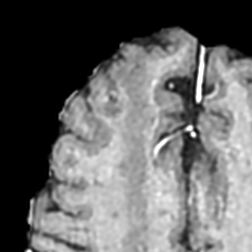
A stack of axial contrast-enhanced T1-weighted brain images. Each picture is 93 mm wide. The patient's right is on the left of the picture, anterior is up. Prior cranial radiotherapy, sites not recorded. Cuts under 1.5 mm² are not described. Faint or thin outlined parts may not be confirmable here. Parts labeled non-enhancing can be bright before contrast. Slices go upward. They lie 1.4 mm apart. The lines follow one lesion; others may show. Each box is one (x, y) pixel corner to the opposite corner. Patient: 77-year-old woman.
Slice 1: the lesion has no outline here.
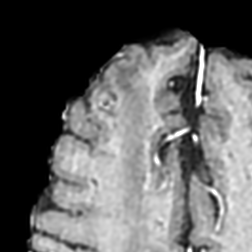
Slice 2: 9 × 8 mm, with a non-enhancing core, box (100, 89) to (123, 110).
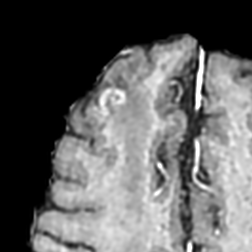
Slice 3: 12 × 10 mm, with a non-enhancing core, box (98, 87) to (127, 114).
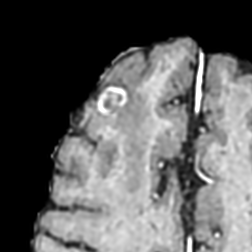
Slice 4: 13 × 10 mm, with a non-enhancing core, box (97, 85) to (127, 116).
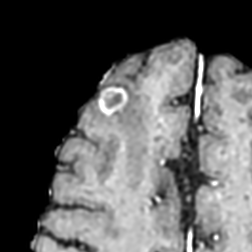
Slice 5: 12 × 10 mm, with a non-enhancing core, box (97, 85) to (129, 116).
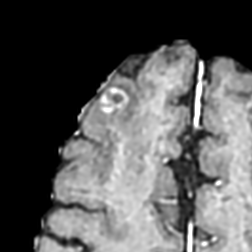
Slice 6: 12 × 9 mm, with a non-enhancing core, box (99, 86) to (129, 114).
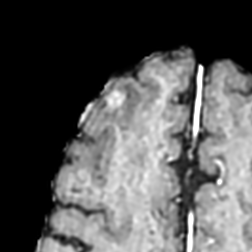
Slice 7: 8 × 7 mm, box (104, 90) to (125, 108).
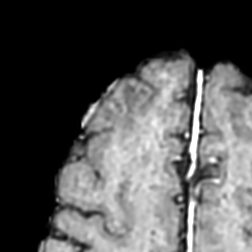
Slice 8: 5 × 3 mm, box (110, 94) to (121, 106).
There is a metastatic lesion in the right frontal lobe. It measures 13 × 10 mm in the axial plane and 10 mm in total height, with a volume of 0.61 mL. The non-enhancing core makes up 27% of its volume.